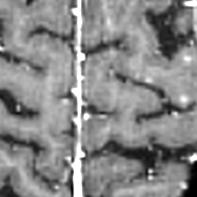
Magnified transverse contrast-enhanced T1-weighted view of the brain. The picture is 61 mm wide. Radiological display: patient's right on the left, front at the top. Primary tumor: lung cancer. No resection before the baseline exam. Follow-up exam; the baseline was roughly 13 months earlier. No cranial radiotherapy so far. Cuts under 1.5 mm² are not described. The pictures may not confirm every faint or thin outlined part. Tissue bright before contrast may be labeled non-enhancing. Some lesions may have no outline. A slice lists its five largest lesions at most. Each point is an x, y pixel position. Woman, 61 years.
Near the midline there is an enhancing lesion, 2 mm. Location in the picture: (64, 101). An enhancing lesion in the left frontal lobe measures 2 mm. Position: (149, 79). In the left frontoparietal region there is an enhancing metastasis, 3 mm. In the picture: (183, 100). An enhancing lesion, 3 mm, lies in the left frontal lobe. Position: (187, 59).